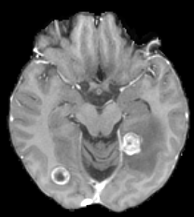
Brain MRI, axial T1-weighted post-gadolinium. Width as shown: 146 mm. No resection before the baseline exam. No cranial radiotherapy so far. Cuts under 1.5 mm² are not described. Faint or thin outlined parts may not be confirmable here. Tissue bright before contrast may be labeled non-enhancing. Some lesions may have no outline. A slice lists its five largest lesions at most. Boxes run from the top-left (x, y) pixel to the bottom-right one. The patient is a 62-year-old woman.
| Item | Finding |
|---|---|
| Lesions on this slice | 2 |
| Lesion 1 | metastatic lesion in the right temporo-occipital region, 16 × 15 mm, non-enhancing center; box (50, 166) to (70, 185) |
| Lesion 2 | enhancing lesion near the tentorium on the left, 19 × 18 mm, small non-enhancing parts; box (121, 131) to (143, 156) |